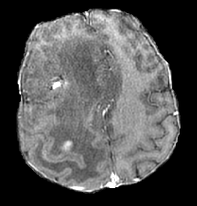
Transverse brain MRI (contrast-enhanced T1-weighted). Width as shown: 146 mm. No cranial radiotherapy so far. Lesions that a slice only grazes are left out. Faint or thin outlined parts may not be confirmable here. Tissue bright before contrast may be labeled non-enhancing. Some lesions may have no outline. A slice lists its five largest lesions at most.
There is a surgical cavity in the right frontal lobe, 14 × 12 mm on this slice. Enhancement along the surgical cavity in the right frontal lobe measures 13 × 4 mm in two parts. An enhancing lesion, 10 × 8 mm, lies in the right frontoparietal region.